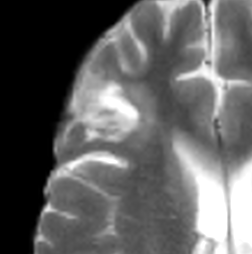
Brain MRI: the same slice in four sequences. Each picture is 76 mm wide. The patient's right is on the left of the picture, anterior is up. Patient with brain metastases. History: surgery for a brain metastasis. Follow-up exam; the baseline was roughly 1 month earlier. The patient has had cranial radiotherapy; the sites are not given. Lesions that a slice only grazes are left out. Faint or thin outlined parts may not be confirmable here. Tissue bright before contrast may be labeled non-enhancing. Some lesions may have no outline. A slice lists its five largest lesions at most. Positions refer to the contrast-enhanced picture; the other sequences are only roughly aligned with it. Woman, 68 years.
T2-weighted image.
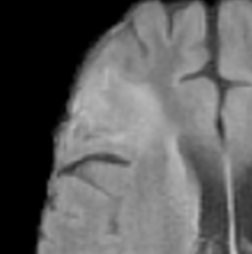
FLAIR image.
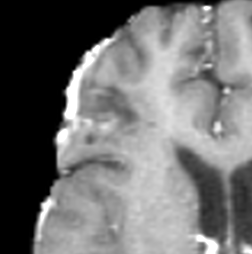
T1-weighted post-gadolinium image.
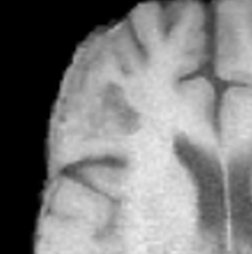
Pre-contrast T1-weighted image.
Postoperative cavity in the right frontal lobe, 20 × 15 mm. T2/FLAIR-bright signal of 30 × 23 mm, edema or treatment change, borders it. Enhancing tissue at the cavity margin in the right frontal lobe measures 14 mm long and up to 4 mm thick. The bright signal around the cavity reaches it.